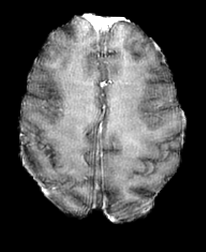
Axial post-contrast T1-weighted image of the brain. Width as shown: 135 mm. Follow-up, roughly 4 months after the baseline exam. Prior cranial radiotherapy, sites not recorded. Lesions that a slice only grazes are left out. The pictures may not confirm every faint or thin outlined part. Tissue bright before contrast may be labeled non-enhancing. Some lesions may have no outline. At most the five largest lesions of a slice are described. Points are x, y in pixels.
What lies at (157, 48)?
There is a thin, surface-based enhancing metastasis over the left frontal region, measuring 18 mm long and up to 4 mm thick.
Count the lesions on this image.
Three: 32 mm long and up to 3 mm thick over the right frontoparietal region, 18 mm long and up to 4 mm thick over the left frontal region and 23 mm long and up to 4 mm thick over the left frontal region.